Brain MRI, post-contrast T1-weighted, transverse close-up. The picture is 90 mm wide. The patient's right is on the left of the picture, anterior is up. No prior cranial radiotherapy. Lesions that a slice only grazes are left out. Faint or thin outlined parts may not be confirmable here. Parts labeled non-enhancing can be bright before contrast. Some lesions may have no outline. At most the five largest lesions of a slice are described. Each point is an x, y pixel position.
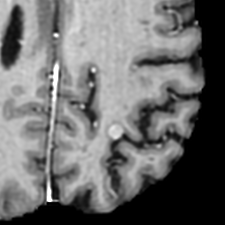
{"lesion 1": "enhancing nodule in the left parietal lobe, 7 × 7 mm; (115, 131)"}